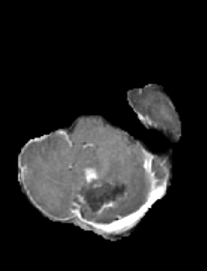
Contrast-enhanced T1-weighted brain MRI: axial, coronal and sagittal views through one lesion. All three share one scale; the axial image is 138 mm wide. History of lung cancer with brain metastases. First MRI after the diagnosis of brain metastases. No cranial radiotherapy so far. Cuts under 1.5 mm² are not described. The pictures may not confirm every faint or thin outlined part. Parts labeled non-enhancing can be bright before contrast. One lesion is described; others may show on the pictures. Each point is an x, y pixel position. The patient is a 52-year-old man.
Axial: 6 × 3 mm, (112, 203).
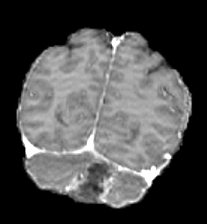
Coronal: 5 × 3 mm, (109, 178).
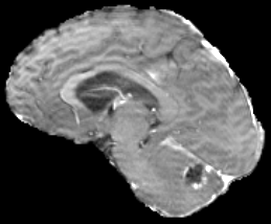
Sagittal: 4 mm, (203, 178).
- There is enhancing tissue at the cavity margin in the left cerebellar hemisphere.
- It extends over 6 mm in the axial plane and 4 mm in height; volume 0.03 mL.